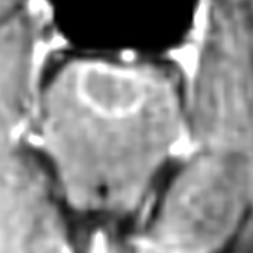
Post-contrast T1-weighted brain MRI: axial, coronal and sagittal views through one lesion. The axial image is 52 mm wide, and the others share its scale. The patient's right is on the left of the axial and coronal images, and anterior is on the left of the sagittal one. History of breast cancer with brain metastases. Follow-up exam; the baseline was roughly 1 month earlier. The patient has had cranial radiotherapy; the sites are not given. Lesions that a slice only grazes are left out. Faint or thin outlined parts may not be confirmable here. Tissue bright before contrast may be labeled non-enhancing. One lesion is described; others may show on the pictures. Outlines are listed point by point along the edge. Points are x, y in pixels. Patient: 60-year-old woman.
Axial: 16 × 13 mm, outline 84,63 129,63 142,71 145,107 134,118 99,118 81,107 77,72.
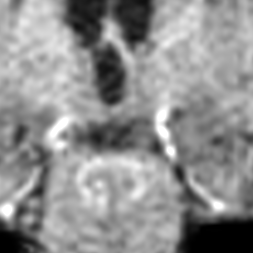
Coronal: 15 × 12 mm, outline 94,155 122,155 142,163 148,181 142,198 125,201 123,210 99,210 79,193 77,168.
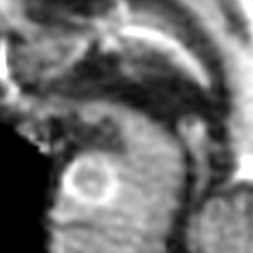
Sagittal: 13 × 12 mm, outline 80,155 105,155 118,167 121,193 110,210 85,210 64,192 63,172.
{"lesion": "ring-enhancing lesion in the brainstem", "size": "16 × 13 mm axial, 11 mm high, 1.0 mL", "non-enhancing core": "36%"}